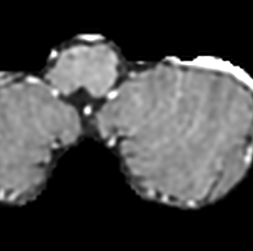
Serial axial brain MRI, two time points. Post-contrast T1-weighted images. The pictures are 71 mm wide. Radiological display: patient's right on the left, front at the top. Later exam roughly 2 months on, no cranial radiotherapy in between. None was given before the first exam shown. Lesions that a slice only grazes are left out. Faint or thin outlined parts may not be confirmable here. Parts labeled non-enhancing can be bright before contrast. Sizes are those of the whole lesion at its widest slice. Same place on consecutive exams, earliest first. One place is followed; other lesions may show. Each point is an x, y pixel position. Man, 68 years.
First exam: 7 × 6 mm, 0.14 mL, faint, (184, 161).
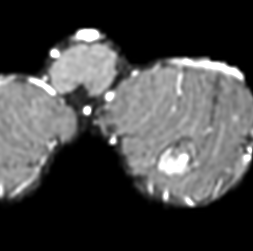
Second exam: 16 × 12 mm, 0.70 mL, (188, 160).
Target: a metastasis in the left cerebellar hemisphere. On the second exam, it increased from 7 to 16 mm (volume 0.14 to 0.70 mL).